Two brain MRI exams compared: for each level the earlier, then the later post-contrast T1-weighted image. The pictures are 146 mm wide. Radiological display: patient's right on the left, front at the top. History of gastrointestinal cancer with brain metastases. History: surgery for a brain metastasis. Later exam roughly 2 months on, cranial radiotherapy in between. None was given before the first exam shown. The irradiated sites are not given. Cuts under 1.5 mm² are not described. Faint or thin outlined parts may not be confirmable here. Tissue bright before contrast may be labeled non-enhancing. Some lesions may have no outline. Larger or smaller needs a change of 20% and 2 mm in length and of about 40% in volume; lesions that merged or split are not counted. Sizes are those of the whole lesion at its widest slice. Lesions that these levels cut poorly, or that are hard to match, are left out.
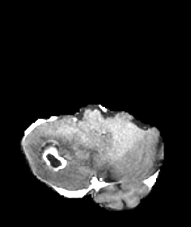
Level 1, earlier: enhancing tissue at the cavity margin in the right cerebellar hemisphere, 30 mm.
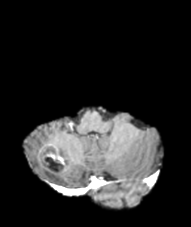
Level 1, later: the enhancing tissue at the cavity margin in the right cerebellar hemisphere has a volume of 0.86 mL, previously 1.5 mL.
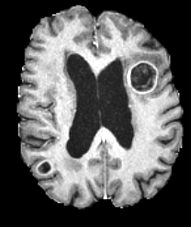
Level 2, earlier: lesion in the left frontal lobe, 28 mm.
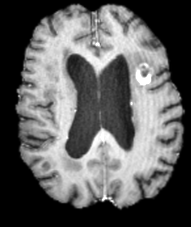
Level 2, later: the lesion in the left frontal lobe decreased from 28 to 17 mm (volume 8.8 to 1.9 mL).
Among the lesions described: one smaller.